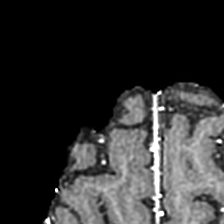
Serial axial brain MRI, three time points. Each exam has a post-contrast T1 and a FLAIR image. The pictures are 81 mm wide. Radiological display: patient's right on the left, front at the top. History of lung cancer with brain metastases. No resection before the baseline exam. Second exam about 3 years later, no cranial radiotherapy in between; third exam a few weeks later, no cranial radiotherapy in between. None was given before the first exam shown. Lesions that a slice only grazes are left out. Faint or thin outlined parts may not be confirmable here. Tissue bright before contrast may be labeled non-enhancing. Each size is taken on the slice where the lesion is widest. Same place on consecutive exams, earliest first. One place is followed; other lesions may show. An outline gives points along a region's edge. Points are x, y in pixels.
First exam: no lesion outlined at this place.
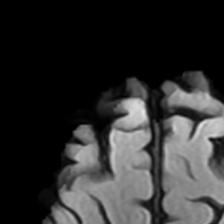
First exam, FLAIR image.
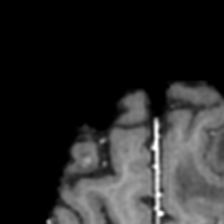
Second exam: 5 × 4 mm, 0.03 mL, outline 86,156 90,156 90,163 88,167 81,167 80,159.
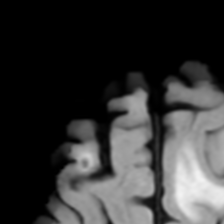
Second exam, FLAIR: edema 8 × 6 mm at this level, 0.14 mL in all.
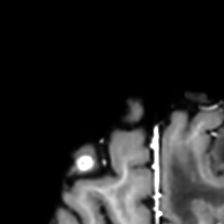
Third exam: 8 × 7 mm, 0.17 mL, outline 83,155 90,155 94,158 96,167 92,171 79,171 77,169 77,159.
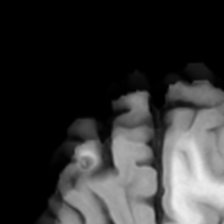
Third exam, FLAIR: no edema outlined at this level.
- The images follow a lesion in the right frontal lobe.
- On the second exam, it is new, measuring 5 mm.
- On the third exam, it has grown from 5 to 8 mm (volume 0.03 to 0.17 mL).